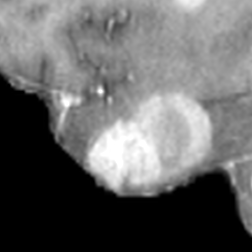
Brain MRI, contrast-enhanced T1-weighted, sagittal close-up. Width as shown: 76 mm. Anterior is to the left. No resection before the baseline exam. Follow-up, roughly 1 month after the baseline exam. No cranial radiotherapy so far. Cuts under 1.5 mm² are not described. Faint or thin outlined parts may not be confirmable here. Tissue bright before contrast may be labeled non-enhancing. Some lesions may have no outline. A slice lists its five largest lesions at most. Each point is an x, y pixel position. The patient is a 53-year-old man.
In the right temporal lobe there is a metastatic lesion, 39 × 28 mm. It has a part labeled non-enhancing. In the picture: (171, 130). There is a metastatic lesion in the right cerebral hemisphere, measuring 10 × 4 mm in the part shown. Position: (184, 5).